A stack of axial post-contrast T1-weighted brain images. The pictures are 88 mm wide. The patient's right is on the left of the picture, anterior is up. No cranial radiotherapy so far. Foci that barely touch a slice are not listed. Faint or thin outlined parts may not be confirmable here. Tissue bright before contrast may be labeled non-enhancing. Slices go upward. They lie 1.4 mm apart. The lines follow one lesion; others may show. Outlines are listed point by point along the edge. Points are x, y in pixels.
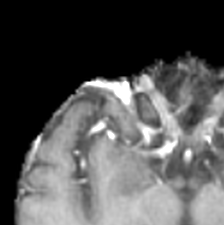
Slice 1: the lesion has no outline here.
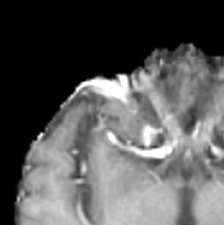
Slice 2: 10 × 7 mm, outline 149,123 156,129 157,138 153,146 145,148 139,142 139,130.
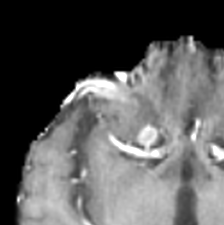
Slice 3: 11 × 8 mm, with a non-enhancing core, outline 148,123 157,129 157,140 147,152 139,146 137,134.
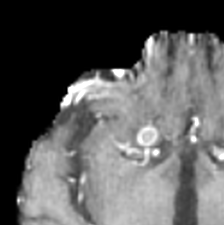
Slice 4: 10 × 9 mm, with a non-enhancing core, outline 146,124 153,124 160,130 160,139 149,148 139,146 137,142 139,129.
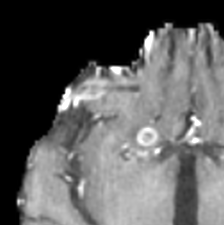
Slice 5: 10 × 9 mm, with a non-enhancing core, outline 147,124 160,134 156,146 139,146 137,142 137,130.
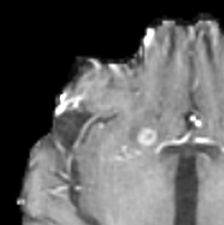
Slice 6: 9 × 8 mm, outline 143,128 153,128 157,131 157,140 153,146 143,146 137,142 137,134.
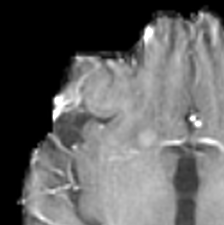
Slice 7: 8 × 8 mm, faint, outline 145,128 154,130 157,134 157,140 150,147 143,146 139,142 139,134.
- The images show an enhancing nodule in the right cerebral hemisphere.
- Overall size: 11 × 8 mm axially, 8 mm craniocaudally; volume 0.41 mL.
- About 10% of the lesion does not enhance.